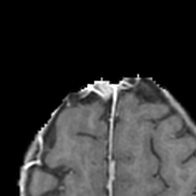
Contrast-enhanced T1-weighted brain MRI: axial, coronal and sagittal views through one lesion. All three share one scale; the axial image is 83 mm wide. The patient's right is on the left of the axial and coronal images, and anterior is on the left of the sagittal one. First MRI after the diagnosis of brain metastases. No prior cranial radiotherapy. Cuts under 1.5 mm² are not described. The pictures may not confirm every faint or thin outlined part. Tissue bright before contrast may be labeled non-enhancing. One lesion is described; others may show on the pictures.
Axial: 27 mm from end to end in two parts.
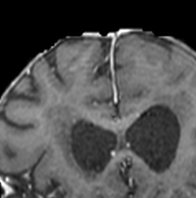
Coronal: 24 mm long and up to 3 mm thick.
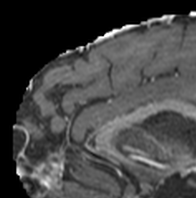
Sagittal: 51 mm from end to end in three parts.
- There is a thin, surface-based enhancing metastasis over the paramedian frontal region.
- It extends over 27 mm in the axial plane and 19 mm in height; volume 1.0 mL.